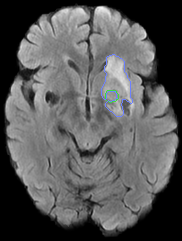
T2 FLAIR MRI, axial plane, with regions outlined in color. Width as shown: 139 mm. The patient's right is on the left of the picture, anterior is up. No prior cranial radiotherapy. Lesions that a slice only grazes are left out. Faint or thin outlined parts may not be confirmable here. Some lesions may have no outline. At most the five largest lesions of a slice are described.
Green: tumor; blue: FLAIR-bright signal (edema).
A lesion, 10 × 10 mm, lies in the left deep gray matter. Bright T2/FLAIR signal (edema) of 47 × 23 mm surrounds it.